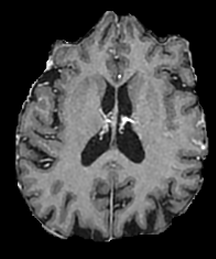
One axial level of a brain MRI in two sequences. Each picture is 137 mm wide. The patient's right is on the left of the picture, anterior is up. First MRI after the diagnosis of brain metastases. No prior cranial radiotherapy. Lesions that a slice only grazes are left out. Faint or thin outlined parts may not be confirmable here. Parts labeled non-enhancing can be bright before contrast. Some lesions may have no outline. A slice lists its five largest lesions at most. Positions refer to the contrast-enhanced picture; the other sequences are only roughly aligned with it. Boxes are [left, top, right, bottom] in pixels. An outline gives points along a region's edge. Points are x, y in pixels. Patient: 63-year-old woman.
Contrast-enhanced T1-weighted image.
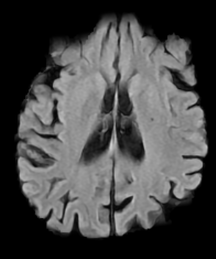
T2 FLAIR image.
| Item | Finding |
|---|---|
| Lesions on this slice | 2 |
| Lesion 1 | enhancing metastasis in the right frontotemporal region, 3 mm, no edema outlined; box [38, 98, 42, 101] |
| Lesion 2 | enhancing metastasis in the left frontoparietal region, 20 × 8 mm in two parts, no edema outlined; parts at outline 193,140 196,140 197,142 202,142 206,149 205,150 201,149 200,146 193,142 and outline 203,119 204,122 197,125 197,122 |